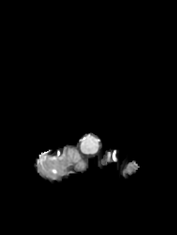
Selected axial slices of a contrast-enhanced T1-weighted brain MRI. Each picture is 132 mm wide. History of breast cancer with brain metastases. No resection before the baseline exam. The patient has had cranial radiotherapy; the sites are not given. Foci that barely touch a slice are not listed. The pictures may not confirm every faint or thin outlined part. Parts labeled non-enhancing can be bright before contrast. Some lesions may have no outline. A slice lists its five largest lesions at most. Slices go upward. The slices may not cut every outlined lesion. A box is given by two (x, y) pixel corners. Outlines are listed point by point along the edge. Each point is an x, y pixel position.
Slice 1: Enhancing metastasis in the right cerebellar hemisphere, 5 × 4 mm.
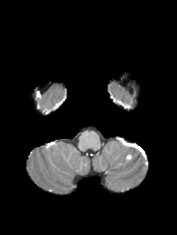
Slice 2: Lesion in the cerebellum near the midline, 2 mm, box (85, 164)-(87, 166); faint lesion in the left cerebellar hemisphere, 2 mm, box (119, 164)-(121, 166); enhancing nodule in the left cerebellar hemisphere, 6 × 5 mm; enhancing nodule in the left cerebellar hemisphere, 3 mm.
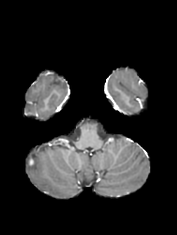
Slice 3: Metastasis in the right cerebellar hemisphere, 6 × 6 mm.
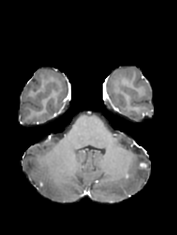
Slice 4: Metastasis in the right cerebellar hemisphere, 5 mm; enhancing nodule in the left cerebellar hemisphere, 3 mm; enhancing metastasis in the left cerebellar hemisphere, 6 × 5 mm.
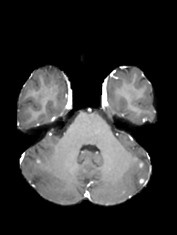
Slice 5: Enhancing lesion in the right cerebellar hemisphere, 4 mm; faint lesion in the left cerebellar hemisphere, 2 mm, box (134, 158)-(137, 160); enhancing lesion in the left cerebellar hemisphere, 5 mm; enhancing lesion in the left cerebellar hemisphere, 5 mm.
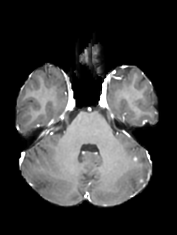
Slice 6: Enhancing metastasis in the left cerebellar hemisphere, 4 mm; enhancing lesion in the left cerebellar hemisphere, 4 mm; lesion in the left cerebellar hemisphere, 2 mm, box (141, 164)-(143, 166).
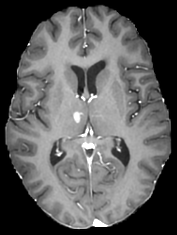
Slice 7: Metastasis in the right deep gray matter, 10 × 8 mm.
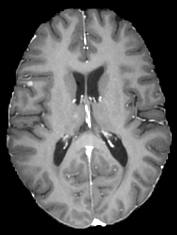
Slice 8: Metastasis in the right frontal lobe, 5 × 4 mm; lesion in the right deep gray matter, 2 mm, box (75, 115)-(77, 117).
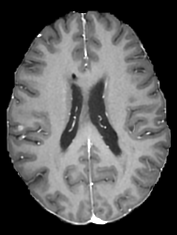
Slice 9: Enhancing metastasis in the right parietal lobe, 5 × 5 mm.
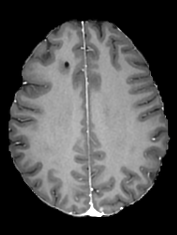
Slice 10: Metastasis in the left parieto-occipital region, 5 mm.
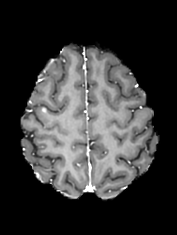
Slice 11: Metastasis in the right frontal lobe, 6 × 4 mm.
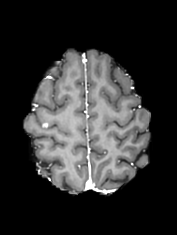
Slice 12: Metastasis in the right frontoparietal region, 6 × 5 mm; enhancing nodule in the left frontal lobe, 2 mm.
Outlined metastases on these slices: 19. The largest by volume, 10 × 8 mm, is in the right deep gray matter.